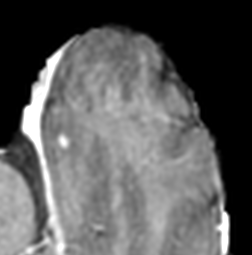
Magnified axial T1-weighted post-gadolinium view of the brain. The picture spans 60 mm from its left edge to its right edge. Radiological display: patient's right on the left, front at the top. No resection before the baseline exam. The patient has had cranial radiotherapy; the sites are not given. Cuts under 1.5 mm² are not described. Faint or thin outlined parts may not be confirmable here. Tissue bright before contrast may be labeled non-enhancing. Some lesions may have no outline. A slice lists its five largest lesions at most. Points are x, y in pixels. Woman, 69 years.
- There is a metastasis in the left temporal lobe, measuring 4 mm. Position: (64, 141).